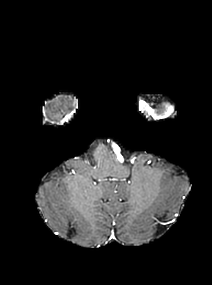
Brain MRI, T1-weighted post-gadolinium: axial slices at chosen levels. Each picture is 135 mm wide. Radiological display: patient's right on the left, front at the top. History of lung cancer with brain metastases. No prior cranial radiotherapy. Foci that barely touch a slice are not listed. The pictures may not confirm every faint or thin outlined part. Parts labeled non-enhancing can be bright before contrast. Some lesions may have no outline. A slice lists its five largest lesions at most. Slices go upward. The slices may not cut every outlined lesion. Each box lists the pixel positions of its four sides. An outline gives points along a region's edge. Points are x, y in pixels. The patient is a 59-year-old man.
Slice 1: No metastasis recorded here.
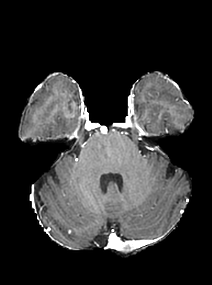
Slice 2: Enhancing lesion in the right cerebellar hemisphere, 4 mm, box left=68, top=229, right=71, bottom=235.
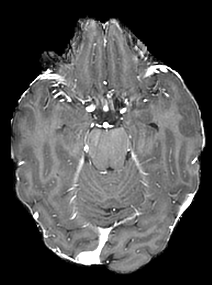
Slice 3: No metastasis is outlined at this level.
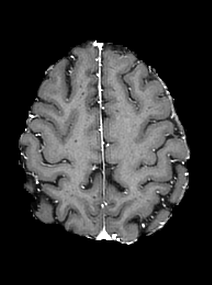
Slice 4: No lesion marked on this slice.
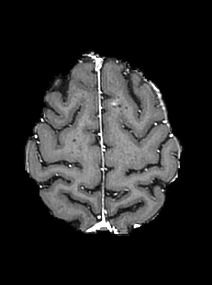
Slice 5: Enhancing lesion in the left frontal lobe, 6 × 4 mm, box left=110, top=99, right=118, bottom=105.
Number of metastases: two; total tumor volume 0.07 mL. The largest by volume lies in the left frontal lobe and measures 6 × 4 mm. Supratentorial: one; infratentorial: one.